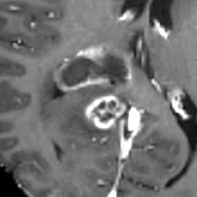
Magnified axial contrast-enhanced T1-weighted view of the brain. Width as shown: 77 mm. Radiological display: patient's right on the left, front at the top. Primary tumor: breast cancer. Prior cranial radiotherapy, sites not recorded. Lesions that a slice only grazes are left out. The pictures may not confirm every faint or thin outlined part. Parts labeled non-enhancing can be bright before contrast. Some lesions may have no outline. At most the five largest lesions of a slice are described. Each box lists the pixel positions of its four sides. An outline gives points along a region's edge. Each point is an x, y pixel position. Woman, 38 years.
Findings: A resection cavity of 25 × 14 mm lies in the right cerebral hemisphere. Position: parts at box left=62, top=55, right=125, bottom=86 and box left=93, top=102, right=118, bottom=123. A resection cavity of 10 × 5 mm lies in the right cerebral hemisphere. Position: box left=83, top=86, right=110, bottom=100. Enhancement along the surgical cavity in the right cerebral hemisphere measures 33 mm long and up to 6 mm thick. In the picture: outline (91, 46) (118, 48) (131, 56) (135, 68) (135, 83) (120, 96) (126, 105) (124, 114) (105, 130) (84, 118) (84, 105) (93, 97) (105, 95) (108, 90) (90, 86) (65, 92) (53, 81) (65, 59) (74, 59) (77, 50), except outline (106, 56) (116, 56) (123, 61) (125, 72) (123, 84) (112, 84) (110, 79) (95, 75) (69, 86) (63, 82) (65, 68) (75, 59) (89, 59) (101, 65) and outline (102, 102) (105, 103) (115, 102) (117, 106) (117, 109) (111, 109) (110, 108) (107, 108) (106, 108) (111, 110) (113, 117) (112, 118) (109, 118) (105, 122) (101, 120) (97, 115) (93, 113) (94, 109).
Impression: Enhancing tissue at the cavity margin in the right cerebral hemisphere.